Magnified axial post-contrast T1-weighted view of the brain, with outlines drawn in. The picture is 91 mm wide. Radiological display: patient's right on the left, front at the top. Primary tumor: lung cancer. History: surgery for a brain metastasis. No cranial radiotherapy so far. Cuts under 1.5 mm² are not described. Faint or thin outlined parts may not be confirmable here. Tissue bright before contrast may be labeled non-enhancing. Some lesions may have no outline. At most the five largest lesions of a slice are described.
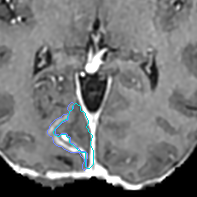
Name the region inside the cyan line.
A resection cavity of 30 × 17 mm lies in the right parieto-occipital region.
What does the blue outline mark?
In the right parieto-occipital region there is enhancing tissue at the cavity margin, 31 × 16 mm in two parts.